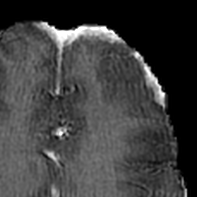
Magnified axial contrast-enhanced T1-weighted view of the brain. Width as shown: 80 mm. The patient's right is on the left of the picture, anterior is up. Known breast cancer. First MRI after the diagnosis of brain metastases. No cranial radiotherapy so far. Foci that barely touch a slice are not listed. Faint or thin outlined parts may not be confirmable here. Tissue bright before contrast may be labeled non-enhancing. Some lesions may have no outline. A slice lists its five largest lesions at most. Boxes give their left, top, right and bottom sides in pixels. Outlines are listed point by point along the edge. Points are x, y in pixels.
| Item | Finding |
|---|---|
| Lesion 1 | plaque-like enhancing deposit over the left frontal region, 48 mm from end to end in two parts; parts at outline (79, 27) (106, 27) (121, 37) (125, 45) (110, 45) (95, 39) (77, 39) and outline (133, 52) (138, 53) (143, 61) (147, 63) (165, 93) (164, 108) (156, 104) (154, 92) (146, 86) (142, 68) (130, 54) |
| Lesion 2 | sheet-like enhancing lesion over the left cerebral hemisphere, 8 mm from end to end in two parts in the part shown; parts at box left=181, top=178, right=184, bottom=185 and box left=184, top=186, right=187, bottom=196 |